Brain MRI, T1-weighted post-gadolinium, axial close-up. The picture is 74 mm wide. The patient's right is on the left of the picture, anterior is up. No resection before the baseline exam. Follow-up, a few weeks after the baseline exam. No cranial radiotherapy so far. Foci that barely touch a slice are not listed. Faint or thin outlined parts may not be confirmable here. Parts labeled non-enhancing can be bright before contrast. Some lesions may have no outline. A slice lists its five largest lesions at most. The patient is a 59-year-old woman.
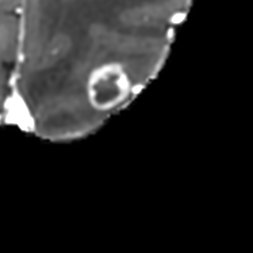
There is a metastasis in the left parietal lobe, measuring 17 × 14 mm. Its center does not enhance.